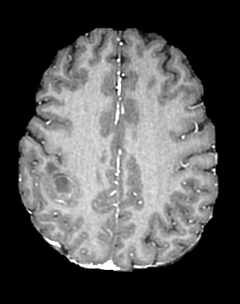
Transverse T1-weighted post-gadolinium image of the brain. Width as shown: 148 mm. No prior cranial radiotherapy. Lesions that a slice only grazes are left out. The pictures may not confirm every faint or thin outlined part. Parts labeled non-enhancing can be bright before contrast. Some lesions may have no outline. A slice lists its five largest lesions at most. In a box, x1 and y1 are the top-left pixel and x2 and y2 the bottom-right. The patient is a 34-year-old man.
There is a lesion in the right frontoparietal region, measuring 23 × 16 mm. In the picture: box x1=48 y1=169 x2=80 y2=202.